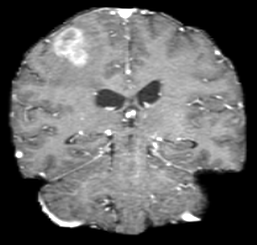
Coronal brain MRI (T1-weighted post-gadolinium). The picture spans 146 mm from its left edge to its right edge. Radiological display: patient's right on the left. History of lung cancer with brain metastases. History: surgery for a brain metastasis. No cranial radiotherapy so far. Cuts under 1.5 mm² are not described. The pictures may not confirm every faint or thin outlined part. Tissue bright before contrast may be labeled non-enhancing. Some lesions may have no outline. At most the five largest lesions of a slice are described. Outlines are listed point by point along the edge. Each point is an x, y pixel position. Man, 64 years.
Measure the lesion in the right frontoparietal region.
About 24 × 21 mm.
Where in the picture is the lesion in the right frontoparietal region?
Outline (71, 25) (83, 30) (90, 45) (90, 59) (83, 68) (54, 53) (54, 37).
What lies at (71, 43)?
In the right frontoparietal region there is a metastasis, 24 × 21 mm. It has a part labeled non-enhancing.